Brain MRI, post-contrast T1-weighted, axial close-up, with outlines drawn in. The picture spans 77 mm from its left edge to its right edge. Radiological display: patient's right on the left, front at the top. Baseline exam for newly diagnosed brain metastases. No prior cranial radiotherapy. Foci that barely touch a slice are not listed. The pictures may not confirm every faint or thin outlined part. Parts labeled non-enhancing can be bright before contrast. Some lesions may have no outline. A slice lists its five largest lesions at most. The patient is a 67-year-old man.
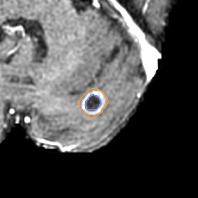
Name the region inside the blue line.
The non-enhancing core, 6 × 5 mm.
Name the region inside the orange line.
An enhancing lesion in the left cerebellar hemisphere measures 11 × 11 mm. It has a non-enhancing center.